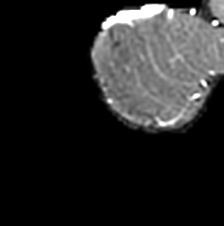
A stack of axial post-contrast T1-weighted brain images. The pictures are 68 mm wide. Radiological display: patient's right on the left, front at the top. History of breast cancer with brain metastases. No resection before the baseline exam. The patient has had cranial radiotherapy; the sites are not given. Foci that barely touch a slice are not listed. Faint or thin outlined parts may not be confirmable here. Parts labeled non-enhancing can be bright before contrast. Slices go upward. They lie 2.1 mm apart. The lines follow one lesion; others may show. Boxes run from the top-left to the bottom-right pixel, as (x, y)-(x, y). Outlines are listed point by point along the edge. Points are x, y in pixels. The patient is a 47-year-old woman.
Slice 1: the lesion has no outline here.
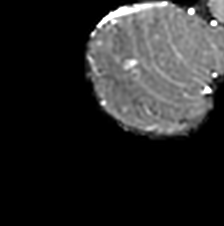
Slice 2: 2 mm, faint, box (122, 105)-(130, 111).
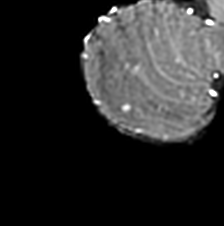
Slice 3: 3 mm, box (122, 103)-(131, 112).
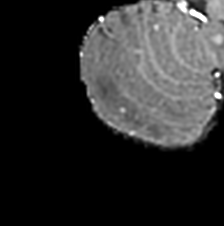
Slice 4: the lesion has no outline here.
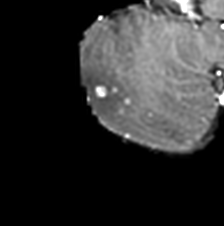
Slice 5: 12 × 7 mm in four parts, largest parts at box (96, 87)-(108, 99) and box (112, 87)-(118, 92) and box (124, 98)-(131, 103).
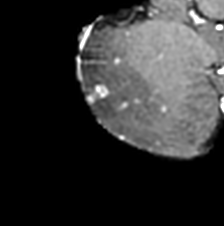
Slice 6: 16 × 7 mm in three parts, parts at box (87, 85)-(110, 103) and box (118, 102)-(128, 110) and box (133, 98)-(140, 103).
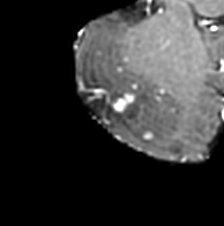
Slice 7: 14 × 9 mm in two parts, parts at box (92, 87)-(108, 99) and box (112, 91)-(136, 112).
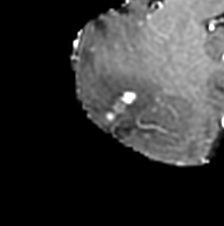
Slice 8: 12 × 5 mm, outline (126, 91) (135, 92) (135, 103) (129, 103) (122, 113) (108, 121) (106, 115) (113, 111) (113, 105).
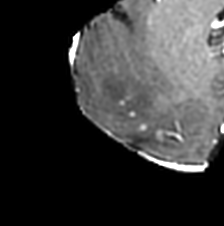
Slice 9: 2 mm, box (126, 96)-(131, 101).
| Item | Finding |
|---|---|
| Lesion | metastatic lesion in the right cerebellar hemisphere |
| Size | 16 × 7 mm axial, 15 mm high, 0.30 mL |